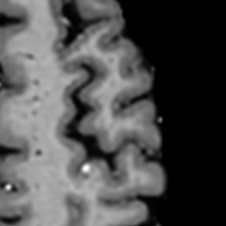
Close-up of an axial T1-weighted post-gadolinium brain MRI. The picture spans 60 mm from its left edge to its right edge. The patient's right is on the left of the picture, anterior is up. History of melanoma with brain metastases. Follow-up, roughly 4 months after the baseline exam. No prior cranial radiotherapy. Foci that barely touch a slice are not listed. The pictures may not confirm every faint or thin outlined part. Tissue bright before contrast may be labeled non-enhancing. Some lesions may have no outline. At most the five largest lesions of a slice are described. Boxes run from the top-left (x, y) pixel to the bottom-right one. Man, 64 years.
- A metastasis in the left frontal lobe measures 3 mm. Location in the picture: box (81, 162) to (91, 174).